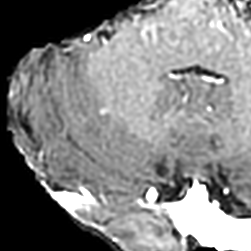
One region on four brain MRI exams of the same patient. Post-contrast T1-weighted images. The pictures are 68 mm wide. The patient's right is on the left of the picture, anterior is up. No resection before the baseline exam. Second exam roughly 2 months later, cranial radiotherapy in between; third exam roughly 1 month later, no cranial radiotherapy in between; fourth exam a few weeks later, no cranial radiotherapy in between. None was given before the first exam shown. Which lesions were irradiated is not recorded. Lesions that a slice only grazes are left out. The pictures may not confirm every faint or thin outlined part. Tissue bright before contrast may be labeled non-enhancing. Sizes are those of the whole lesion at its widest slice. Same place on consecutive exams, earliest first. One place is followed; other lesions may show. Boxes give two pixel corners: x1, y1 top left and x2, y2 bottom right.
First exam: 4 mm, 0.009 mL, box x1=97 y1=107 x2=110 y2=115.
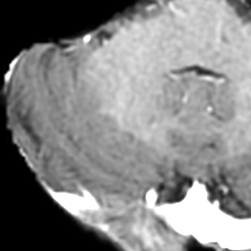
Second exam: no lesion outlined at this place.
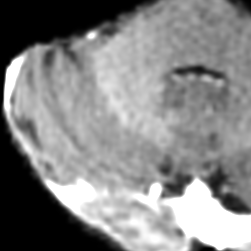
Third exam: no lesion outlined at this place.
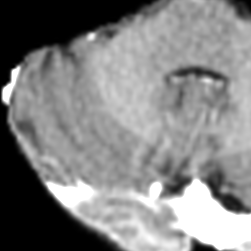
Fourth exam: no lesion outlined at this place.
Findings: A metastasis in the right cerebellar hemisphere is followed. On the second exam, it is not outlined any more (4 mm before). On the third exam, it still has no outline. On the fourth exam, it still has no outline.
Impression: Lesion in the right cerebellar hemisphere: no longer outlined.